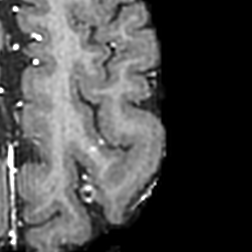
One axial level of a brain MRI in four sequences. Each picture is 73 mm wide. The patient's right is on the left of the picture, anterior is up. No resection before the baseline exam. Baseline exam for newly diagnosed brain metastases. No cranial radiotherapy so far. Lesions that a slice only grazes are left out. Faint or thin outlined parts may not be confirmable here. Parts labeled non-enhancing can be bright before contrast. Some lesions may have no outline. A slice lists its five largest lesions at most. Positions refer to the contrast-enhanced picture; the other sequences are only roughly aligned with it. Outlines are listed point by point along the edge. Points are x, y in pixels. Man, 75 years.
Post-contrast T1-weighted image.
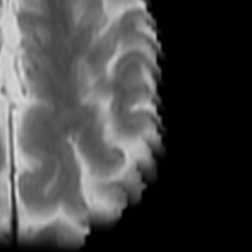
T2-weighted image.
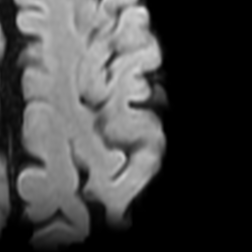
T2 FLAIR image.
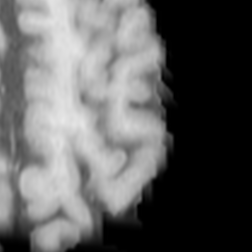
Pre-contrast T1-weighted image.
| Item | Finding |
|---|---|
| Lesion 1 | enhancing metastasis in the left frontal lobe, 6 × 5 mm, no edema outlined; outline 83,184 92,185 96,189 96,197 91,202 84,202 81,198 |